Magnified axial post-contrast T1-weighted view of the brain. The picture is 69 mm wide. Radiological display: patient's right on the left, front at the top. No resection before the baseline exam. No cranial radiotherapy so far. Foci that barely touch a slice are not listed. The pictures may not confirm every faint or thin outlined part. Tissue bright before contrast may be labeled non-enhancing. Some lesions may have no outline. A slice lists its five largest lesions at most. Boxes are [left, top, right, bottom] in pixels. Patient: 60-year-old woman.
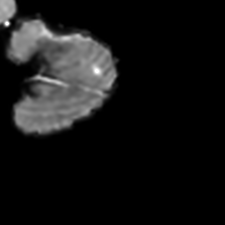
- An enhancing nodule in the left cerebellar hemisphere measures 4 mm. Position: box [91, 63, 103, 75].